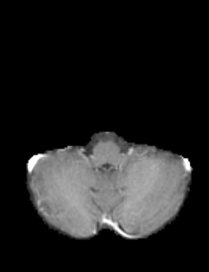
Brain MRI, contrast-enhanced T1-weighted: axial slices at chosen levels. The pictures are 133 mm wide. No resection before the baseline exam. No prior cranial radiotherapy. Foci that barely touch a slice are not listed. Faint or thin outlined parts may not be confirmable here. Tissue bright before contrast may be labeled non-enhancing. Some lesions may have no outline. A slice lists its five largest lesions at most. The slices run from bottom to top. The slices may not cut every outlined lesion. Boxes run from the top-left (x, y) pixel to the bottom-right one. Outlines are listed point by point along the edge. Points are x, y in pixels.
Slice 1: No lesion marked on this slice.
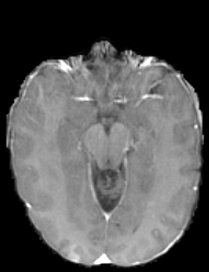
Slice 2: Faint lesion in the right occipital lobe, 9 × 8 mm, outline 70,251 80,254 80,262 70,262 68,259 68,254; poorly enhancing lesion in the left temporo-occipital region, 6 × 3 mm, outline 153,201 156,202 154,205 147,205 147,202.
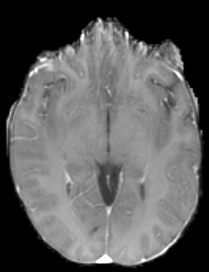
Slice 3: No metastasis recorded here.
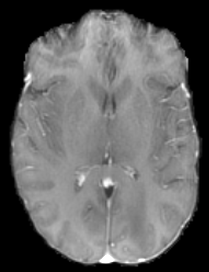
Slice 4: No lesion marked on this slice.
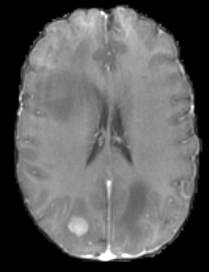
Slice 5: Metastatic lesion in the right parieto-occipital region, 17 × 14 mm.
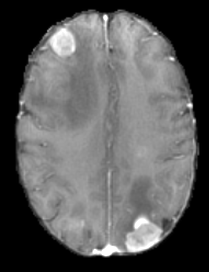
Slice 6: Enhancing mass in the right frontal lobe, 21 × 20 mm; poorly enhancing lesion in the right parieto-occipital region, 11 × 8 mm, outline 81,219 83,219 84,226 81,228 81,230 69,229 69,224 71,222 80,221; enhancing lesion in the left parieto-occipital region, 27 × 22 mm; lesion in the left frontoparietal region, 11 × 10 mm, outline 138,145 150,147 147,159 134,157.
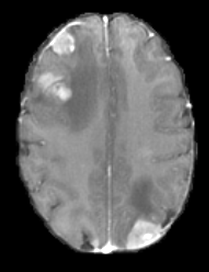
Slice 7: Enhancing metastasis in the right frontal lobe, 25 × 16 mm; metastasis in the right frontal lobe, 20 × 18 mm; metastasis in the right parieto-occipital region, 7 × 6 mm; enhancing mass in the left parieto-occipital region, 27 × 19 mm; lesion in the left frontoparietal region, 8 × 8 mm, outline 144,146 149,146 150,149 152,150 150,157 143,157 139,153 139,149 141,149 (six outlined lesions in all).
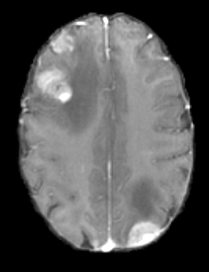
Slice 8: Enhancing lesion in the right frontal lobe, 27 × 21 mm; enhancing mass in the right frontal lobe, 17 × 14 mm; faint lesion in the right frontoparietal region, 7 × 4 mm, outline 82,163 84,163 84,173 80,174 79,169; enhancing metastasis in the left parieto-occipital region, 24 × 16 mm; faint lesion in the left frontoparietal region, 8 × 4 mm in two parts, parts at box (141, 150) to (145, 156) and box (147, 152) to (152, 156) (six outlined lesions in all).
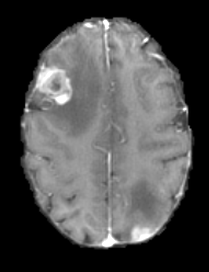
Slice 9: Enhancing lesion in the right frontal lobe, 28 × 23 mm; poorly enhancing lesion in the right frontal lobe, 3 mm, box (59, 40) to (62, 44); enhancing metastasis in the left parieto-occipital region, 19 × 12 mm.
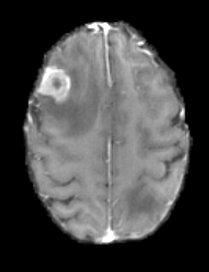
Slice 10: Enhancing mass in the right frontal lobe, 25 × 24 mm; poorly enhancing lesion in the left frontal lobe, 2 mm, box (123, 91) to (125, 94).
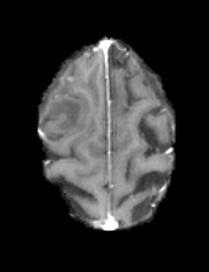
Slice 11: Lesion in the right frontal lobe, 5 × 4 mm, outline 66,77 73,77 74,80 66,81.
The exam shows ten outlined metastases, 18 mL in all. The largest by volume lies in the right frontal lobe and measures 28 × 23 mm.